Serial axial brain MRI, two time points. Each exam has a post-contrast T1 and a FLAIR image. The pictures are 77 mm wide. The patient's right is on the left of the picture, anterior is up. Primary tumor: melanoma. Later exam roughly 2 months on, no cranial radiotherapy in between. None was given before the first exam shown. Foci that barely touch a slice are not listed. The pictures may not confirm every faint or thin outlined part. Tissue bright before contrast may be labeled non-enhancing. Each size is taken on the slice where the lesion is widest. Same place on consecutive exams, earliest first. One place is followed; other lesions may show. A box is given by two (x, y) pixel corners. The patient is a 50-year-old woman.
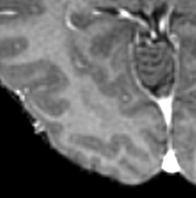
First exam: no lesion outlined at this place.
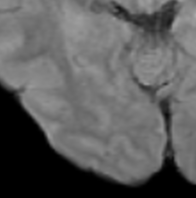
First exam, FLAIR image.
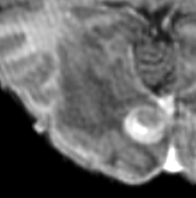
Second exam: 19 × 16 mm, 2.3 mL, box (124, 104)-(167, 146).
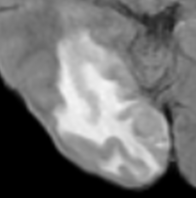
Second exam, FLAIR: edema 65 × 38 mm at this level, 46 mL in all.
Target: a metastasis near the tentorium on the right. On the second exam, it was not there before and measures 19 mm.